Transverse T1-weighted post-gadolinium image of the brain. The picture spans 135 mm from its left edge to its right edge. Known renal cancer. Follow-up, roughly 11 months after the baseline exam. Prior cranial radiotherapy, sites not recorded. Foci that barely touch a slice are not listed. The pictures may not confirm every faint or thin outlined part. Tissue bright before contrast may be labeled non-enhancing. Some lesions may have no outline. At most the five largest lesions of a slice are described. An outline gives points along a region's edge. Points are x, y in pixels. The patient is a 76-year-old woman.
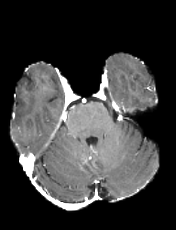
Over the left temporal region there is a thin, surface-based enhancing metastasis, 9 mm from end to end in three parts. Position: parts at outline 149,83 149,85 150,87 149,88 150,89 151,89 152,88 153,87 153,89 152,90 152,92 149,90 147,90 146,89 145,89 145,87 148,87 149,87 148,86 147,86 147,84 and outline 152,84 154,86 152,86 and outline 154,87 156,87 156,92 154,92.